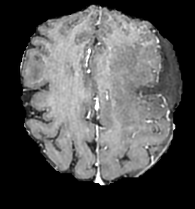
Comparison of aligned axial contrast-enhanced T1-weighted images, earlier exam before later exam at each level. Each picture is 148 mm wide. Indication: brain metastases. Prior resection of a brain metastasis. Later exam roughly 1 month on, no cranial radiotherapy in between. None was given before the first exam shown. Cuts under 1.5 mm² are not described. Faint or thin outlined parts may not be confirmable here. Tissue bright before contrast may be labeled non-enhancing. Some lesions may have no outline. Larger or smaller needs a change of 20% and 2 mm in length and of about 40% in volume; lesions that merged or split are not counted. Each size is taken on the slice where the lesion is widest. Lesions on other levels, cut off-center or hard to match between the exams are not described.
Level 1, earlier: no lesion outlined.
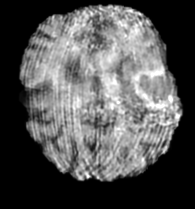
Level 1, later: the enhancing tissue at the cavity margin in the left frontal lobe was not there before and measures 40 mm.
Among the lesions described: one new.